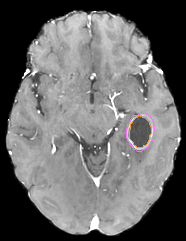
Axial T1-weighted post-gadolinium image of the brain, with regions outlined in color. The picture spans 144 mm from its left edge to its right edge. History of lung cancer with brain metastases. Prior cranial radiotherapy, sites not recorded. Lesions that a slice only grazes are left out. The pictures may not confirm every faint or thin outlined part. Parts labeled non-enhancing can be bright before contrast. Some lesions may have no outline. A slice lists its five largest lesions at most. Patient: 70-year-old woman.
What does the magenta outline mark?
In the left temporo-insular region there is a ring-enhancing lesion, 29 × 22 mm. It enhances as a rim around a non-enhancing center.
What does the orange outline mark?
The non-enhancing core, 24 × 17 mm.